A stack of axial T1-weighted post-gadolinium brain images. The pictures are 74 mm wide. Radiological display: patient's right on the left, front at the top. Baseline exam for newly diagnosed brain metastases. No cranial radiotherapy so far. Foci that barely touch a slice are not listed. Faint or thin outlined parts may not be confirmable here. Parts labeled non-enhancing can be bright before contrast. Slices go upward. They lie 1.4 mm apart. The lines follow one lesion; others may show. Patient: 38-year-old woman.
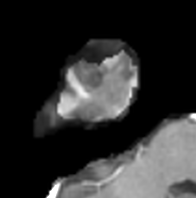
Slice 1: the lesion has no outline here.
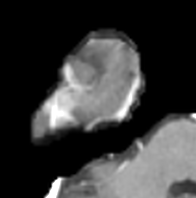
Slice 2: 8 × 5 mm.
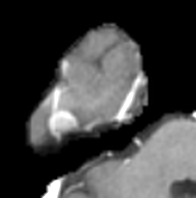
Slice 3: 11 × 10 mm.
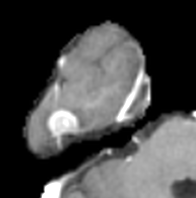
Slice 4: 13 × 11 mm.
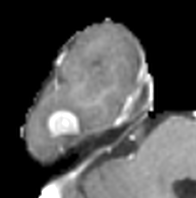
Slice 5: 13 × 11 mm.
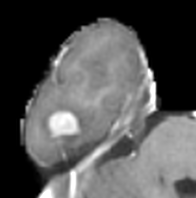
Slice 6: 13 × 11 mm.
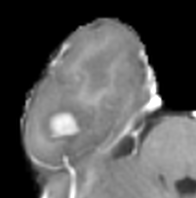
Slice 7: 12 × 11 mm.
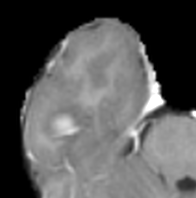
Slice 8: 11 × 10 mm.
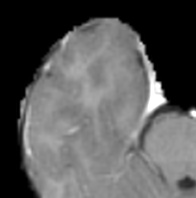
Slice 9: the lesion has no outline here.
There is a metastatic lesion in the right temporal lobe. It measures 13 × 11 mm in the axial plane and 10 mm in total height, with a volume of 0.73 mL.